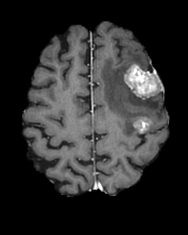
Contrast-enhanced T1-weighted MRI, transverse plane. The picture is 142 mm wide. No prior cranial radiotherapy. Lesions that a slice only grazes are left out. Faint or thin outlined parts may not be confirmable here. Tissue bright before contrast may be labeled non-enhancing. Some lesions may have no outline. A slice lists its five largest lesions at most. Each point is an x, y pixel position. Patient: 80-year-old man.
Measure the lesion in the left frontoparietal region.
About 16 × 14 mm.
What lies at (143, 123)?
In the left frontoparietal region there is a metastasis, 16 × 14 mm.
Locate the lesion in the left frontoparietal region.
(143, 123).